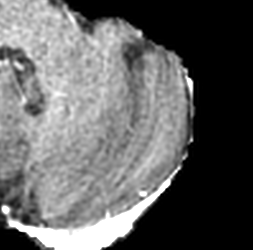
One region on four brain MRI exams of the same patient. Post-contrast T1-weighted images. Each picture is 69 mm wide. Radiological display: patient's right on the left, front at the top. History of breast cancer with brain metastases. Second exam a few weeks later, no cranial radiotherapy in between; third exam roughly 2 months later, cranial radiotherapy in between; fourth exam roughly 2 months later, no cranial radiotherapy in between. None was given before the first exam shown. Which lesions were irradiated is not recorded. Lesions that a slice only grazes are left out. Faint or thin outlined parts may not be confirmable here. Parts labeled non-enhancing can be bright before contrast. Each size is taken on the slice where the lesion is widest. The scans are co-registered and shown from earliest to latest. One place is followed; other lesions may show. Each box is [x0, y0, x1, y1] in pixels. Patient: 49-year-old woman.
First exam: no lesion outlined at this place.
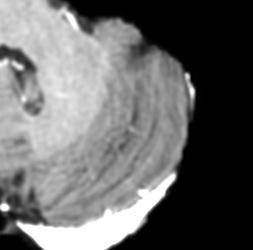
Second exam: no lesion outlined at this place.
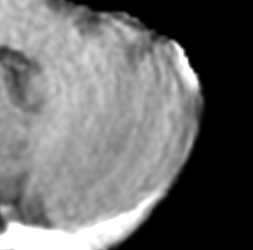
Third exam: no lesion outlined at this place.
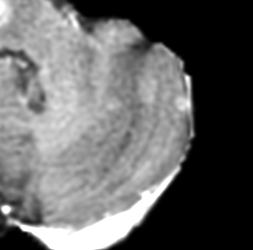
Fourth exam: 4 mm, 0.03 mL, box [174, 96, 188, 109].
- Target: a metastasis in the left cerebellar hemisphere.
- On the second exam, it has no outline yet.
- On the third exam, it has no outline yet.
- On the fourth exam, it has newly appeared (4 mm).